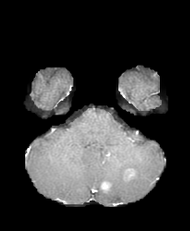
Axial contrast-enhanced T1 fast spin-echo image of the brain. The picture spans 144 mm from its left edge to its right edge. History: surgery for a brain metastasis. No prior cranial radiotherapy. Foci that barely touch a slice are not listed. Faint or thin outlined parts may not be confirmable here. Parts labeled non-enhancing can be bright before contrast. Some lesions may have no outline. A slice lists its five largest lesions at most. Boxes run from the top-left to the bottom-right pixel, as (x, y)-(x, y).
Findings: This slice shows two metastases. In the left medial cerebellum there is a metastasis, 7 × 6 mm. In the picture: box (103, 180)-(112, 187). A lesion, 12 × 9 mm, lies in the left cerebellar hemisphere. Position: box (124, 167)-(136, 180).
Impression: Multiple brain metastases.